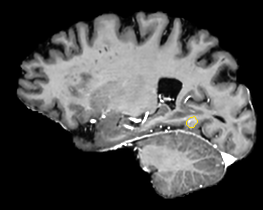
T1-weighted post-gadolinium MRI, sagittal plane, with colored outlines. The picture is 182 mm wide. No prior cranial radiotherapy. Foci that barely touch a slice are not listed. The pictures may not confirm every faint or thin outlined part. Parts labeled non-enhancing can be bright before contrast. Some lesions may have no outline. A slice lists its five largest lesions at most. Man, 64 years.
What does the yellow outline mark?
An enhancing metastasis, 8 × 6 mm, lies in the right occipital lobe.